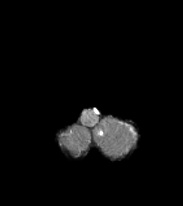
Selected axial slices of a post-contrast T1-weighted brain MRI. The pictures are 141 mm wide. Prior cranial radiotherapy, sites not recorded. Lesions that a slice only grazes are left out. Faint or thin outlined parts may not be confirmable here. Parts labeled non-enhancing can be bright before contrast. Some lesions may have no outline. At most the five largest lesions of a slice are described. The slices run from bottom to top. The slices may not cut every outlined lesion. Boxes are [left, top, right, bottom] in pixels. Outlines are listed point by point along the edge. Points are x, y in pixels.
Slice 1: Enhancing nodule in the left medial cerebellum, 6 × 5 mm, box [97, 130, 104, 136].
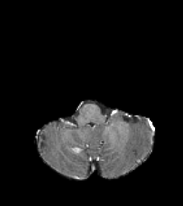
Slice 2: Metastasis in the right cerebellar hemisphere, 9 × 7 mm, box [72, 146, 84, 155].
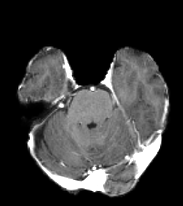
Slice 3: No metastasis is outlined at this level.
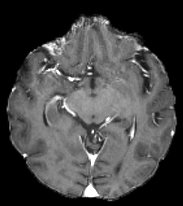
Slice 4: No lesion marked on this slice.
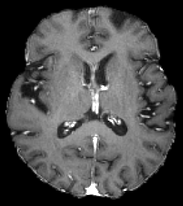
Slice 5: No metastasis is outlined at this level.
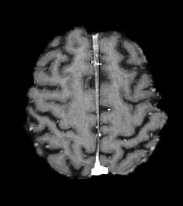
Slice 6: No lesion marked on this slice.
Findings: Number of metastases: two; total tumor volume 0.28 mL. The largest by volume, 9 × 7 mm, is in the right cerebellar hemisphere.
Impression: Multiple brain metastases.